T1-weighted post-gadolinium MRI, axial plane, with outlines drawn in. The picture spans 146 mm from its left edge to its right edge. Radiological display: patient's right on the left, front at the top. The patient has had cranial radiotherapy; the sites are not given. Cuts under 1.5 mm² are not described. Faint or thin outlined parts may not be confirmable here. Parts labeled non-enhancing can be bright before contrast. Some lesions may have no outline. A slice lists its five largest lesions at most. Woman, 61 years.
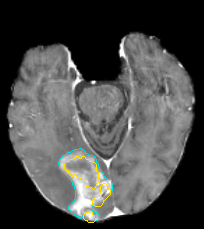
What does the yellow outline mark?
The part labeled non-enhancing, 28 × 18 mm.
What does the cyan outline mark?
A metastatic lesion, 53 × 35 mm, lies in the right parieto-occipital region. It has a part labeled non-enhancing.